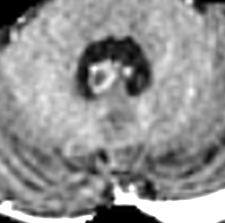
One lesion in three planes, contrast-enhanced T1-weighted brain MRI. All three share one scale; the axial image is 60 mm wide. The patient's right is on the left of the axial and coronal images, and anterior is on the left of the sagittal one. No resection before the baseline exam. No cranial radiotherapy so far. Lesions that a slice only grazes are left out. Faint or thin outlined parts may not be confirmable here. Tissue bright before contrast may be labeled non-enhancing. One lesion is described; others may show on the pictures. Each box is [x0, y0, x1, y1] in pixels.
Axial: 10 × 8 mm, box [88, 59, 120, 93].
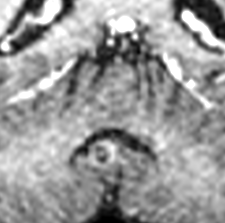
Coronal: 9 × 7 mm, box [88, 140, 120, 167].
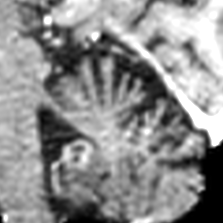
Sagittal: 9 × 8 mm, box [62, 138, 93, 167].
The images show a metastasis in the cerebellum near the midline. Overall size: 10 × 8 mm axially, 8 mm craniocaudally; volume 0.24 mL. The non-enhancing core makes up 16% of its volume.